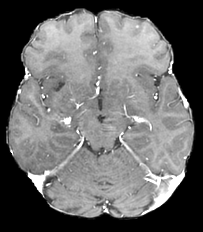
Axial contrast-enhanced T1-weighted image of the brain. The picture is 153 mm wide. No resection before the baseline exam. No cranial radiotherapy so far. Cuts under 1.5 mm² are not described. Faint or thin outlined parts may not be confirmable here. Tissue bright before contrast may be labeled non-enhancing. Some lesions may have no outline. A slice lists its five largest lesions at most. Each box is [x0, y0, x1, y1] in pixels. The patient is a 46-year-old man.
An enhancing metastasis in the left frontal lobe measures 3 mm. Position: box [135, 25, 139, 28].